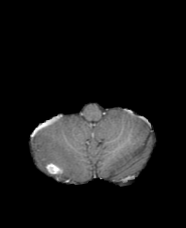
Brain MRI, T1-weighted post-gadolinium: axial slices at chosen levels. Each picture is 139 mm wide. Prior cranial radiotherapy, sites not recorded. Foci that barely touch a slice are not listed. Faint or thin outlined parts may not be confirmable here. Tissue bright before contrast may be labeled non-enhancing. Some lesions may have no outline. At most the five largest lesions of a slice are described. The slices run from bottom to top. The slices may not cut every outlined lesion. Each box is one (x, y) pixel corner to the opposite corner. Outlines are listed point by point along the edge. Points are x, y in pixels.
Slice 1: Metastasis in the right cerebellar hemisphere, 15 × 8 mm, outline 48,163 58,165 64,170 64,173 57,175 49,174 45,166.
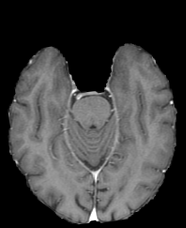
Slice 2: No metastasis recorded here.
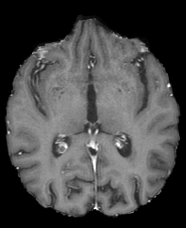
Slice 3: No metastasis recorded here.
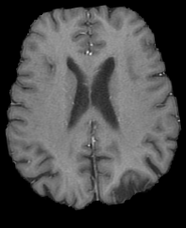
Slice 4: No metastasis recorded here.
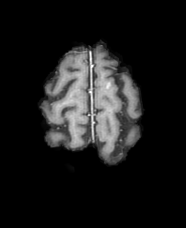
Slice 5: Metastasis in the left frontal lobe, 6 × 4 mm, outline 108,82 111,82 111,87 110,87 109,89 106,89 106,84.
Number of metastases: two; total tumor volume 0.69 mL. The largest by volume lies in the right cerebellar hemisphere and measures 15 × 8 mm. One lies above the tentorium and one below it.